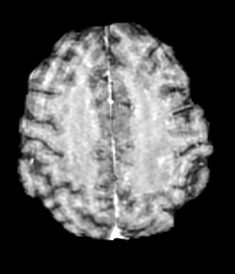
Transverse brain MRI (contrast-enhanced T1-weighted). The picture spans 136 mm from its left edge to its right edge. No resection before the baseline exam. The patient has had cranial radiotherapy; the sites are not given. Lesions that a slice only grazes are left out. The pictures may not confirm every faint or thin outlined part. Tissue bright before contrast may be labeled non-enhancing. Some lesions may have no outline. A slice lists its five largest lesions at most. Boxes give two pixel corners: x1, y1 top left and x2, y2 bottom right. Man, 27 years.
A metastasis in the left frontoparietal region measures 16 × 14 mm. It has a part labeled non-enhancing. Location in the picture: box x1=151 y1=152 x2=175 y2=176.